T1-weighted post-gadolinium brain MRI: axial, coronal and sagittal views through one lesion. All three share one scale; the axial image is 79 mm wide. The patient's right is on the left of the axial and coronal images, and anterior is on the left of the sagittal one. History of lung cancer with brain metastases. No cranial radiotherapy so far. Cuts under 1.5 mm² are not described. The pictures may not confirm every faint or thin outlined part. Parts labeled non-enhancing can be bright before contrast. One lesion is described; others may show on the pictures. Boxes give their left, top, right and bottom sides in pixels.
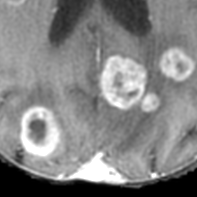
Axial: 29 × 21 mm, box left=99, top=54, right=159, bottom=112.
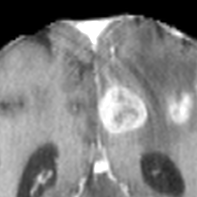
Coronal: 22 × 21 mm, box left=98, top=84, right=149, bottom=137.
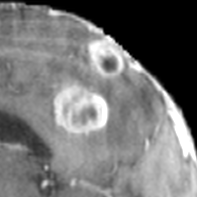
Sagittal: 24 × 21 mm, box left=52, top=84, right=110, bottom=137.
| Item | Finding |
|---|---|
| Lesion | enhancing metastasis in the left frontoparietal region |
| Size | 29 × 21 mm axial, 22 mm high, 5.3 mL |
| Non-enhancing core | 15% |